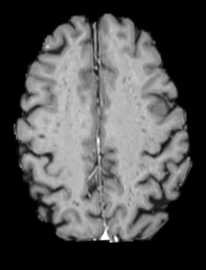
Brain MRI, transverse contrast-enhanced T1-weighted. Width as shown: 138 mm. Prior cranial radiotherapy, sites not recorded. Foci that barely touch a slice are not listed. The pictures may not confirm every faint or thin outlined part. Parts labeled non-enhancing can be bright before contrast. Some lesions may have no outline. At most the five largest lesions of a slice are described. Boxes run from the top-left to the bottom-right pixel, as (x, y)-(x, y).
- In the right frontal lobe there is a metastasis, 3 mm. In the picture: box (46, 45)-(50, 48).